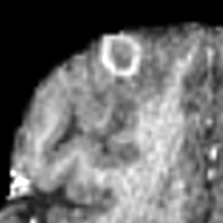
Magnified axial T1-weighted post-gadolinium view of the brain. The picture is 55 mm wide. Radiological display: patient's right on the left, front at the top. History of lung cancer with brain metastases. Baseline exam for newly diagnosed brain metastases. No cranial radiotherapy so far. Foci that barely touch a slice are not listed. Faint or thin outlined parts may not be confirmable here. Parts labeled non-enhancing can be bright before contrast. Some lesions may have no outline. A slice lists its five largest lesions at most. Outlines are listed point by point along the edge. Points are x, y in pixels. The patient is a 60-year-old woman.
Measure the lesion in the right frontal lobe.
About 12 × 11 mm.
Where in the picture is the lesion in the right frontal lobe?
Outline 121,36 138,41 143,48 143,63 131,78 113,75 98,63 106,43.
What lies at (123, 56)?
An enhancing lesion, 12 × 11 mm, lies in the right frontal lobe. It enhances as a rim around a non-enhancing center.